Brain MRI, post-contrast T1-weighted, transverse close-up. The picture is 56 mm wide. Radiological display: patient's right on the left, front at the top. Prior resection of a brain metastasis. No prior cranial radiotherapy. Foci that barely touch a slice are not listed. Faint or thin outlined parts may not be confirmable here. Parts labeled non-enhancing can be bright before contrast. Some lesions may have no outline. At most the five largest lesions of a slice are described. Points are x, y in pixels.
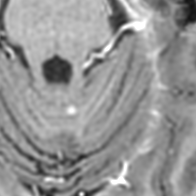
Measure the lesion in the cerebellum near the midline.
About 4 mm.
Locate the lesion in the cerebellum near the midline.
(70, 109).